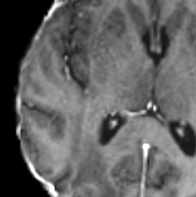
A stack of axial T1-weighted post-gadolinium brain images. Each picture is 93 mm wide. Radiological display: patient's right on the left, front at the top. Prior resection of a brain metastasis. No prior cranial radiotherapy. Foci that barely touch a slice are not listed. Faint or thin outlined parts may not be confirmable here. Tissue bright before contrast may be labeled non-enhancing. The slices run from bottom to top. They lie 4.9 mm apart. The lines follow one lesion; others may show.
Slice 1: the lesion has no outline here.
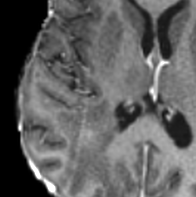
Slice 2: 13 × 10 mm, with a part labeled non-enhancing.
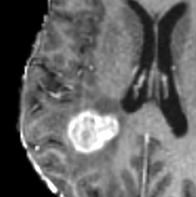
Slice 3: 26 × 22 mm, with a part labeled non-enhancing.
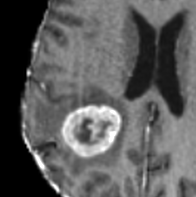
Slice 4: 31 × 25 mm, with a part labeled non-enhancing.
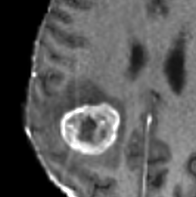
Slice 5: 30 × 28 mm, with a part labeled non-enhancing.
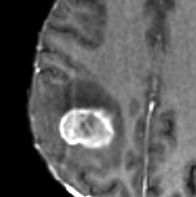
Slice 6: 32 × 24 mm, with a part labeled non-enhancing.
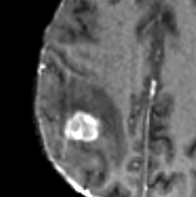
Slice 7: 23 × 14 mm, with a part labeled non-enhancing.
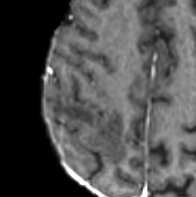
Slice 8: the lesion has no outline here.
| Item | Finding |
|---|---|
| Lesion | metastatic lesion in the right frontoparietal region |
| Size | 32 × 24 mm axial, 29 mm high, 11 mL |
| Part labeled non-enhancing | 68% |